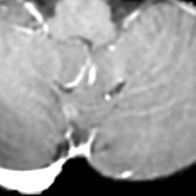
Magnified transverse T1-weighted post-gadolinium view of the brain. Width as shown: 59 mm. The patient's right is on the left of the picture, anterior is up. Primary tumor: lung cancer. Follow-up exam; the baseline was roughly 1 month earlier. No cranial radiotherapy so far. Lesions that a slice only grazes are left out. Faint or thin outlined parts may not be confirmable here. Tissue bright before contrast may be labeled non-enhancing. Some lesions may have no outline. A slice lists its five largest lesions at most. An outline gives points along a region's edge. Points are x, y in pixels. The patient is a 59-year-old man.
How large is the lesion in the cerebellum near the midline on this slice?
About 5 × 5 mm.
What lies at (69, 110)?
An enhancing lesion, 5 × 5 mm, lies in the cerebellum near the midline.
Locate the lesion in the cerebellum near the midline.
Outline 65,104 73,104 78,115 65,118 62,109.